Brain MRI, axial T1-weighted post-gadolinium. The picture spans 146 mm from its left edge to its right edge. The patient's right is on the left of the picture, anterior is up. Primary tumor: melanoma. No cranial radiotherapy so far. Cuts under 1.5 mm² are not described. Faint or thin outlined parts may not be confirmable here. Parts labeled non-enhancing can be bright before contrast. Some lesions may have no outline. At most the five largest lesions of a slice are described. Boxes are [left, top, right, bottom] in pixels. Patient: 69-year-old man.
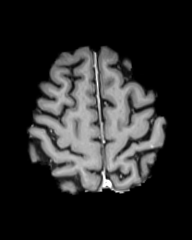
This slice shows two metastases. A lesion in the left parietal lobe measures 2 mm. Its enhancement is faint at this level. Position: box [124, 184, 126, 186]. An enhancing nodule in the left frontoparietal region measures 4 mm. Position: box [150, 145, 154, 149].